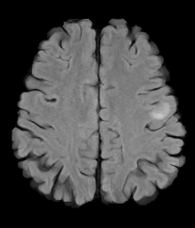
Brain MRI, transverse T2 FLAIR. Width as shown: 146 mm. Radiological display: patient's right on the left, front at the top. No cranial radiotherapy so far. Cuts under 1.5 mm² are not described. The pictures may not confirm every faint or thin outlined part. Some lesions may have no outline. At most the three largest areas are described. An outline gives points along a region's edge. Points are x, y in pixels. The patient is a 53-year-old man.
Findings: Edema of 17 × 12 mm is seen at this level, with no outlined lesion in it. Extent of the bright signal: outline 163,102 167,102 171,105 171,113 166,119 163,120 152,119 150,116 150,112.